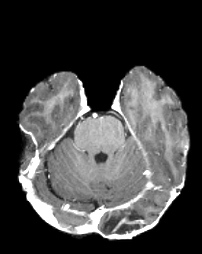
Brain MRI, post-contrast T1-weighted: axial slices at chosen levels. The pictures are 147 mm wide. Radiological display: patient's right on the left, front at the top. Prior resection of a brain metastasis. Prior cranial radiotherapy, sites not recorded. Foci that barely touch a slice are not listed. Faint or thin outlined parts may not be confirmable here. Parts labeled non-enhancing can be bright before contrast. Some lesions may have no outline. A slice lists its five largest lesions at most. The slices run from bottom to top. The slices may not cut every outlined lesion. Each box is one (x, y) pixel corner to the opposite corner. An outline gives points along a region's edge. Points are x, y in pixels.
Slice 1: Surgical cavity near the tentorium on the left, 32 × 20 mm.
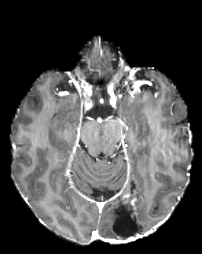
Slice 2: Enhancement along the surgical cavity near the tentorium on the left, 14 × 9 mm; surgical cavity near the tentorium on the left, 29 × 27 mm.
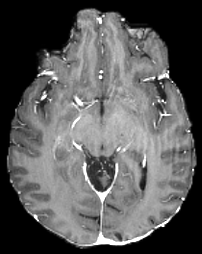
Slice 3: Surgical cavity near the tentorium on the left, 8 × 6 mm.
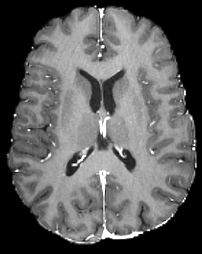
Slice 4: No metastasis recorded here.
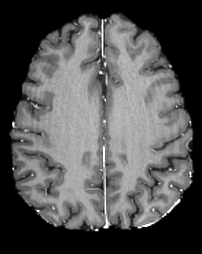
Slice 5: No metastasis is outlined at this level.
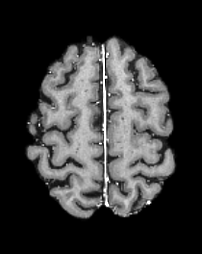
Slice 6: No lesion marked on this slice.
Surgical cavity near the tentorium on the left, 32 × 19 mm, with 0.21 mL of enhancing tissue at its margin.